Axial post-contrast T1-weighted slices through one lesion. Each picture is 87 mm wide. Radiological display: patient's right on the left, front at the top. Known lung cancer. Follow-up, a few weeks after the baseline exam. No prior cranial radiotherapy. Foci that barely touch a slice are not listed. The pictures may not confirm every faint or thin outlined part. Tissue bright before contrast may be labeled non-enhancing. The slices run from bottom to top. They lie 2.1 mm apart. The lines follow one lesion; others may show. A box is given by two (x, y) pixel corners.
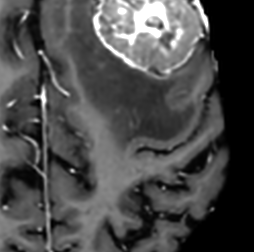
Slice 1: the lesion has no outline here.
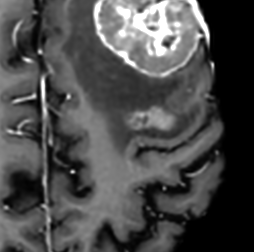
Slice 2: 19 × 11 mm, box (124, 105)-(177, 132).
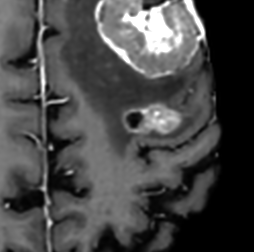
Slice 3: 21 × 12 mm, with a non-enhancing core, box (122, 103)-(183, 134).
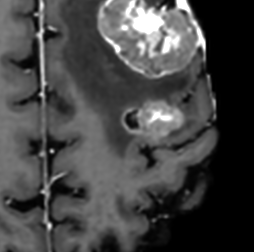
Slice 4: 22 × 15 mm, box (120, 99)-(183, 141).
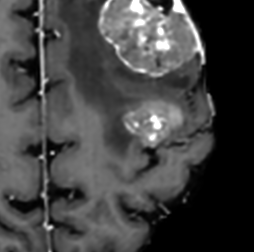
Slice 5: 21 × 17 mm, box (122, 99)-(183, 149).
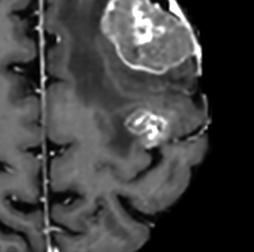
Slice 6: 19 × 15 mm, box (124, 105)-(177, 149).
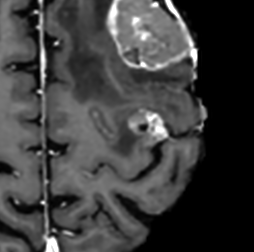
Slice 7: 15 × 12 mm, box (128, 108)-(169, 145).
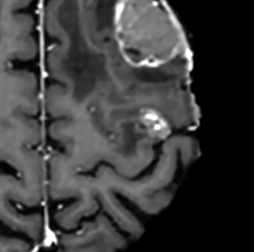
Slice 8: 13 × 11 mm, box (134, 108)-(171, 139).
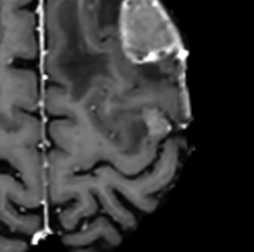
Slice 9: 11 × 8 mm, box (142, 108)-(169, 134).
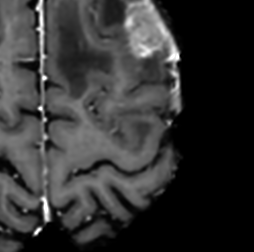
Slice 10: the lesion has no outline here.
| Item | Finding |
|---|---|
| Lesion | enhancing mass in the left frontoparietal region |
| Size | 22 × 15 mm axial, 17 mm high, 2.6 mL |
| Non-enhancing core | 5% |